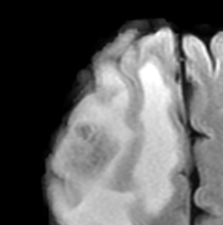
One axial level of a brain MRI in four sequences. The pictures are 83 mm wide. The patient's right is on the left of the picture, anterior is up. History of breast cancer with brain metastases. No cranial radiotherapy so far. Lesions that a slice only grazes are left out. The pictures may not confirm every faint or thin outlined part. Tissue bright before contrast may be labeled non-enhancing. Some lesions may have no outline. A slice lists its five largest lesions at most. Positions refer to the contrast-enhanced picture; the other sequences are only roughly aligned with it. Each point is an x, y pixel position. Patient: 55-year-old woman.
FLAIR image.
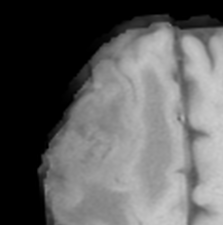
Unenhanced T1-weighted image.
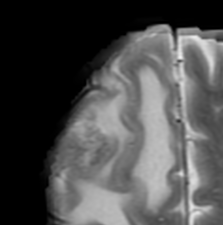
T2-weighted image.
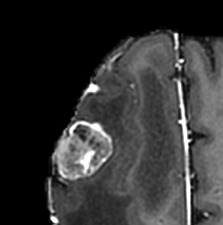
T1-weighted post-gadolinium image.
- An enhancing mass in the right frontal lobe measures 25 × 19 mm. A small part of it does not enhance. Bright T2/FLAIR signal (edema) of 70 × 47 mm surrounds it. In the picture: (86, 147).